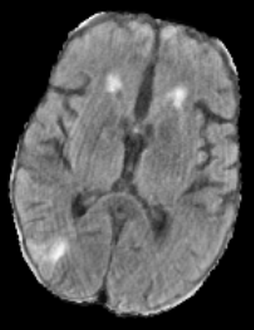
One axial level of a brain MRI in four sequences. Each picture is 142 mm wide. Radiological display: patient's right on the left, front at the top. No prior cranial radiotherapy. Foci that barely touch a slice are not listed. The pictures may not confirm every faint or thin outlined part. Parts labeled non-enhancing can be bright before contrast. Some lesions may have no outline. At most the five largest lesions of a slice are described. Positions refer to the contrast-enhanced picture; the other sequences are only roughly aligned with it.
T2 FLAIR image.
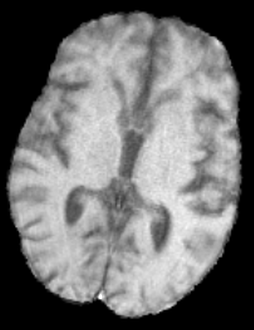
Unenhanced T1-weighted image.
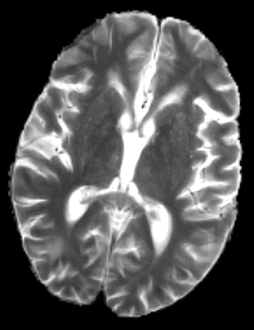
T2-weighted image.
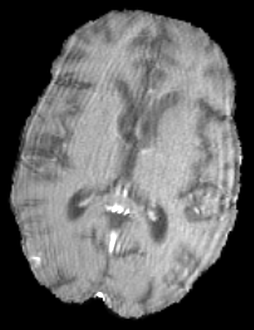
Post-contrast T1-weighted image.
In the right parieto-occipital region there is an enhancing lesion, 9 × 7 mm in two parts. Surrounding edema measures 21 × 15 mm on this slice.